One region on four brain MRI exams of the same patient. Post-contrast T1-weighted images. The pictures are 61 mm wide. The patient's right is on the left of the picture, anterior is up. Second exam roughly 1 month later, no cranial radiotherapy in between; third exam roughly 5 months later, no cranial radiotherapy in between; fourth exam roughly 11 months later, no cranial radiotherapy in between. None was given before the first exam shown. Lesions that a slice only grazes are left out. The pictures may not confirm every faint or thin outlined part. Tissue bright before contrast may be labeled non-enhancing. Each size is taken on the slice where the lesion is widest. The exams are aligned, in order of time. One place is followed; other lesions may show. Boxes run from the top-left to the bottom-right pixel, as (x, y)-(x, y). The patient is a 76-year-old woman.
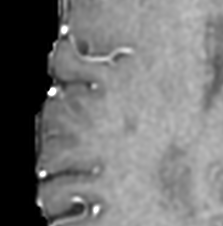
First exam: no lesion outlined at this place.
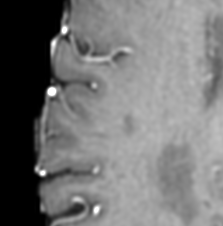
Second exam: no lesion outlined at this place.
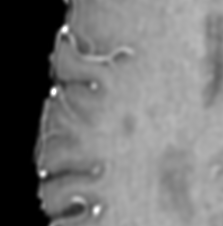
Third exam: no lesion outlined at this place.
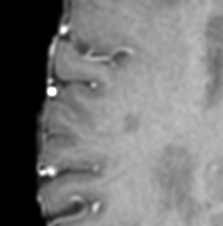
Fourth exam: 4 mm, 0.02 mL, box (46, 164)-(58, 176).
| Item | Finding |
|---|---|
| Lesion | metastasis in the right parietal lobe |
| Second exam | has no outline yet |
| Third exam | has no outline yet |
| Fourth exam | has newly appeared (4 mm) |